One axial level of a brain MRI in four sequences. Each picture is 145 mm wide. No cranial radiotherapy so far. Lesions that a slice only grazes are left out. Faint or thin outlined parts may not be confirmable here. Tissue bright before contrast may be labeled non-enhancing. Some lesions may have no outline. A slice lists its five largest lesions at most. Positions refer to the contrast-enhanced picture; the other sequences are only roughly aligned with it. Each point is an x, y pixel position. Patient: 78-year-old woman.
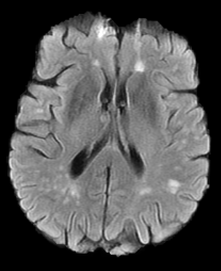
FLAIR image.
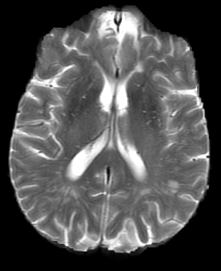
T2-weighted image.
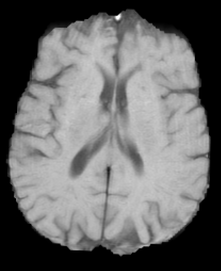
Unenhanced T1-weighted image.
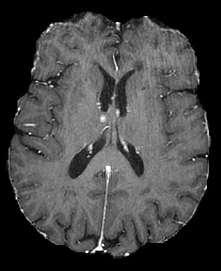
Contrast-enhanced T1-weighted image.
Near the midline there is an enhancing nodule, 6 × 5 mm. In the picture: (102, 117).